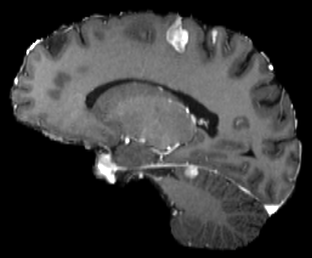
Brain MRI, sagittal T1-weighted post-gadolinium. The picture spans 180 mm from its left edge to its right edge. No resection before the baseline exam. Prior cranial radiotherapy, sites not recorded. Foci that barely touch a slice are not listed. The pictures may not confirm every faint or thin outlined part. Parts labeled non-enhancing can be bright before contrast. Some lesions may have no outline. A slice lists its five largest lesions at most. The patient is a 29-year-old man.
Findings: This slice shows three metastases. A metastasis in the left frontal lobe measures 21 × 13 mm. There is a metastasis near the tentorium on the left, measuring 8 × 8 mm. An enhancing metastasis in the left frontoparietal region measures 9 × 5 mm.
Impression: Multiple brain metastases.